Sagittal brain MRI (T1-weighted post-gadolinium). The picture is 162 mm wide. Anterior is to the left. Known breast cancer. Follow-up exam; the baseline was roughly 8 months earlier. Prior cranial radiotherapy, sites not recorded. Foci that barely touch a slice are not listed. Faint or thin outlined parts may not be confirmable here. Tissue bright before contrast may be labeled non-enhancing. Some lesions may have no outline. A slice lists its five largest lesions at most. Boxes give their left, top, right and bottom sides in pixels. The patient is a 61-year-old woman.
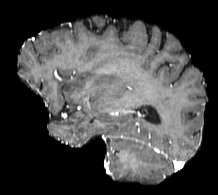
- There is an enhancing metastasis at the surface of the left frontal lobe, measuring 2 mm. Position: box left=22, top=45, right=25, bottom=48.